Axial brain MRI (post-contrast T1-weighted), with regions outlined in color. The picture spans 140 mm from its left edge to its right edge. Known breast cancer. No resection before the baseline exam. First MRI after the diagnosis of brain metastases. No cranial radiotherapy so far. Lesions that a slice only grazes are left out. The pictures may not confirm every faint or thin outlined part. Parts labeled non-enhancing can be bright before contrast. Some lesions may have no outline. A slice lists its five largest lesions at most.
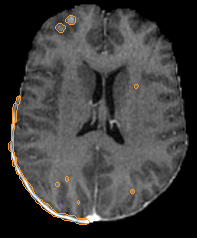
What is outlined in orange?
There is a sheet-like enhancing lesion over the right cerebral hemisphere, measuring 103 mm long and up to 4 mm thick. In the right frontal lobe there is a poorly enhancing lesion, 7 × 6 mm. A lesion, 3 mm, lies in the right parietal lobe. It is faint on this slice. In the right frontal lobe there is a metastasis, 7 × 6 mm. A faint lesion, 3 mm, lies in the left parietal lobe.